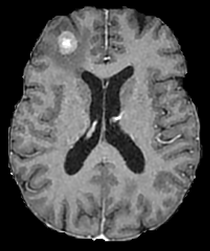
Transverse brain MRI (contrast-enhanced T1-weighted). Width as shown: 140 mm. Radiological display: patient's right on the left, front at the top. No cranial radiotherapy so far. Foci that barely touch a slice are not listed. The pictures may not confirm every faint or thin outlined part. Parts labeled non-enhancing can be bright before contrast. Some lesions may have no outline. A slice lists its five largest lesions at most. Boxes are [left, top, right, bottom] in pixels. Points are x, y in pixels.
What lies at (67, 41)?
A metastasis, 17 × 15 mm, lies in the right frontal lobe.
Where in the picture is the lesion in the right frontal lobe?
Box [57, 30, 78, 55].
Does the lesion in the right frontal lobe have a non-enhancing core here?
No non-enhancing core is outlined in it.